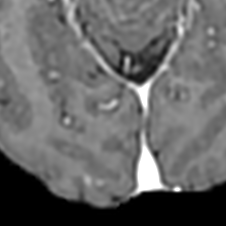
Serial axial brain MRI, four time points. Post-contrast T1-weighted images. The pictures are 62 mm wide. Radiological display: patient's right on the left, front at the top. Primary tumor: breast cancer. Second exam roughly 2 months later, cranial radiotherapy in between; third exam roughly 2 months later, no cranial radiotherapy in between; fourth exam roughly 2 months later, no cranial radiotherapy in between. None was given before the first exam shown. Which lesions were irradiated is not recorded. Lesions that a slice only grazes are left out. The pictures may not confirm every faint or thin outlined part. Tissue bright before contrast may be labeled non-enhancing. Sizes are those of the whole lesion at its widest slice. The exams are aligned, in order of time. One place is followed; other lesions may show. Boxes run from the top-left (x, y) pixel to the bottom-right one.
First exam: no lesion outlined at this place.
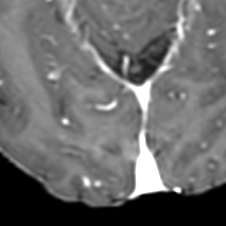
Second exam: 5 × 3 mm, 0.02 mL, parts at box (84, 176) to (92, 189) and box (95, 181) to (102, 188).
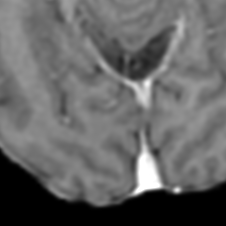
Third exam: no lesion outlined at this place.
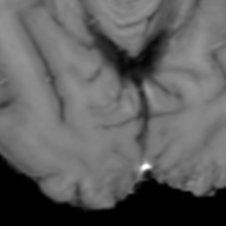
Fourth exam: no lesion outlined at this place.
The images follow a lesion in the right occipital lobe. On the second exam, it is new, measuring 5 mm. On the third exam, it is no longer outlined (previously 5 mm). On the fourth exam, it still has no outline.